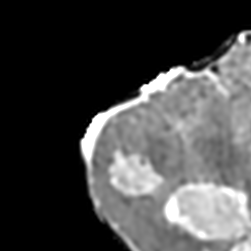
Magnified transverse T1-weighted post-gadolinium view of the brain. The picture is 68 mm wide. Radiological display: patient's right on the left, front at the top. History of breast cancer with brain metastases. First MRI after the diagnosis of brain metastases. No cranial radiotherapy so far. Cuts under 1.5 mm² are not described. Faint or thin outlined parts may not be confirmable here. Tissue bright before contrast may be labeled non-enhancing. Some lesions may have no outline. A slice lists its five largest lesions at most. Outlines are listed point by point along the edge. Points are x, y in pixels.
A metastasis in the right cerebellar hemisphere measures 16 × 12 mm. Location in the picture: outline 116,150 146,157 163,178 157,195 132,198 113,187 110,166. A metastasis, 28 × 20 mm in the part shown, lies in the right cerebellar hemisphere. A small part of it does not enhance. Location in the picture: outline 202,179 229,183 250,197 250,250 203,250 200,242 164,221 164,196.